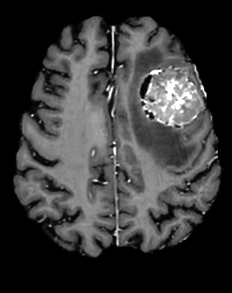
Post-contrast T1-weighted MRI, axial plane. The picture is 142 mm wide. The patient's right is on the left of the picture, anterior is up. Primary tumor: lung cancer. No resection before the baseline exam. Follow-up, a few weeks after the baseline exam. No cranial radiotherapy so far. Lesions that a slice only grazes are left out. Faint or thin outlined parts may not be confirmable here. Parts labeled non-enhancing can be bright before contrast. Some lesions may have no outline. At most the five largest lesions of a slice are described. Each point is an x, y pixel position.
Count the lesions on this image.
One: 44 × 42 mm in three parts in the left frontal lobe.
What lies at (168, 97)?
In the left frontal lobe there is an enhancing metastasis, 44 × 42 mm in three parts. It is partly non-enhancing.